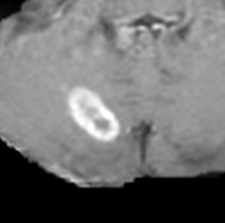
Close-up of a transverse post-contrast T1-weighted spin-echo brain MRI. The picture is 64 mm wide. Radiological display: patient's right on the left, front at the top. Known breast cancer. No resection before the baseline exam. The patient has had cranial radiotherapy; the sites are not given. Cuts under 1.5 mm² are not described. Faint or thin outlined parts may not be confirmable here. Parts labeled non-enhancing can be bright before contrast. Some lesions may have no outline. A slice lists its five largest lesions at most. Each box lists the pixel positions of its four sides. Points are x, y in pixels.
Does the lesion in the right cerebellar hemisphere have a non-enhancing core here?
Yes, a non-enhancing core is outlined in it.
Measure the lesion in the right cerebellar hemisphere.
About 18 × 11 mm.
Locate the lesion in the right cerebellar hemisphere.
Box left=72, top=85, right=122, bottom=136.